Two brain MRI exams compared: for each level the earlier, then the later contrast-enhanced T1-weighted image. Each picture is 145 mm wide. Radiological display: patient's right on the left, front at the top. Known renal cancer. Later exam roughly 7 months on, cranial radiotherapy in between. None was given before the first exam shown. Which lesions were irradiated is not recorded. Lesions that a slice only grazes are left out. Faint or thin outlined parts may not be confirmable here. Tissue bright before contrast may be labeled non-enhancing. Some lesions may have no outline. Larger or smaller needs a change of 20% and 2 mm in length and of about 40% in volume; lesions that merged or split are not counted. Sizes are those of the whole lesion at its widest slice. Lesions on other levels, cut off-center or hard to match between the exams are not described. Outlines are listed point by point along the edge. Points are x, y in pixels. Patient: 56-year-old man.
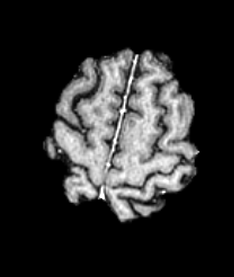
Level 1, earlier: no lesion outlined.
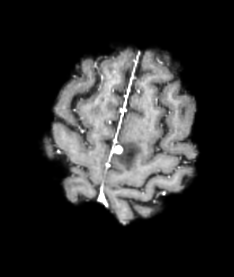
Level 1, later: the lesion in the paramedian frontal region is new, measuring 7 mm, outline (116, 145) (120, 145) (121, 147) (124, 149) (124, 152) (123, 152) (121, 155) (118, 156) (115, 153) (114, 153) (114, 149) (116, 147).
Among the lesions described: one new.